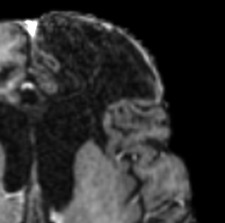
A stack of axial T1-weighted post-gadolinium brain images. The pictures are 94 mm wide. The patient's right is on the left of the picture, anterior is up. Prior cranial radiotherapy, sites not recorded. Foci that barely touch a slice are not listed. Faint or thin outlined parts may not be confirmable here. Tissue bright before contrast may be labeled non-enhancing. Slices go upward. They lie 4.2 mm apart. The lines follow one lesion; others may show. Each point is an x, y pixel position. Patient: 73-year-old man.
Slice 1: the lesion has no outline here.
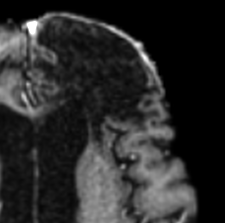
Slice 2: 23 mm long and up to 3 mm thick, (137, 44).
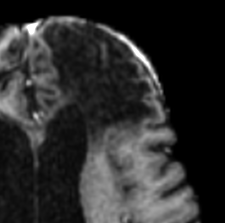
Slice 3: 33 mm long and up to 3 mm thick, (118, 36).
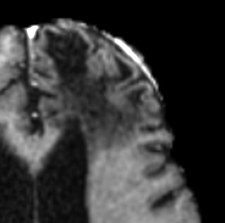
Slice 4: 31 mm long and up to 4 mm thick, (138, 58).
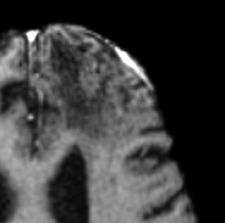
Slice 5: 21 mm long and up to 4 mm thick, (128, 62).
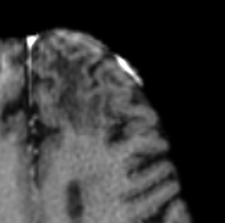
Slice 6: 16 mm long and up to 4 mm thick, (125, 67).
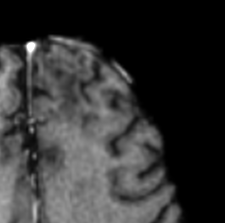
Slice 7: 11 mm long and up to 2 mm thick, (114, 64).
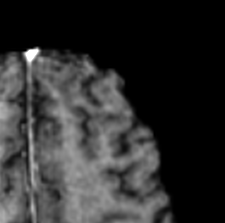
Slice 8: the lesion has no outline here.
There is a plaque-like enhancing deposit over the left frontal region. It extends over 33 mm in the axial plane and 25 mm in height; volume 1.3 mL.